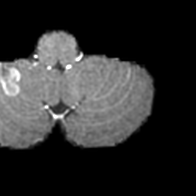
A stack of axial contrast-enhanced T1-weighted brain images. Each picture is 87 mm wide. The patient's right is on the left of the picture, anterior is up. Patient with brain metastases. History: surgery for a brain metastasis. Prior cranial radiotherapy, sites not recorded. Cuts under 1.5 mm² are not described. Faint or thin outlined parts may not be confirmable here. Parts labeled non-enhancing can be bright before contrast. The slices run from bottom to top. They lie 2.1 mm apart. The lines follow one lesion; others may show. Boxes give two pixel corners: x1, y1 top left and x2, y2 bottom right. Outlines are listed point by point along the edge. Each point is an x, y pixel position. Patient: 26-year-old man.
Slice 1: the lesion has no outline here.
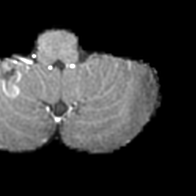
Slice 2: 3 mm, faint, box x1=64 y1=140 x2=69 y2=146.
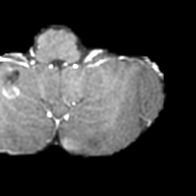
Slice 3: 10 × 6 mm, outline 64,137 82,142 82,149 71,153 61,144.
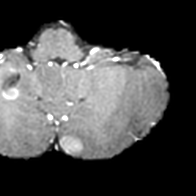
Slice 4: 11 × 9 mm, outline 65,135 73,135 81,139 83,141 83,150 77,154 65,153 59,145 59,140.
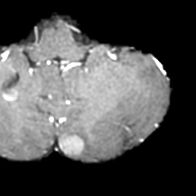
Slice 5: 12 × 11 mm, outline 64,134 78,135 85,142 85,147 80,154 69,158 60,150 58,140.
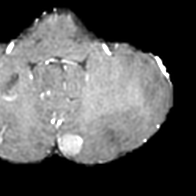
Slice 6: 12 × 11 mm, outline 67,134 81,135 83,138 82,150 75,156 65,156 59,151 58,140.
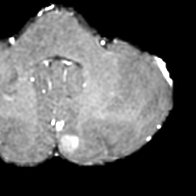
Slice 7: 10 × 9 mm, outline 64,135 78,135 80,137 80,148 75,153 67,154 60,150 59,140.
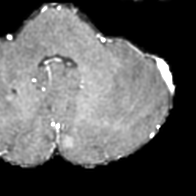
Slice 8: 6 × 6 mm, outline 65,134 75,139 72,149 62,146.
- There is an enhancing metastasis in the left medial cerebellum.
- Overall size: 12 × 11 mm axially, 13 mm craniocaudally; volume 0.75 mL.